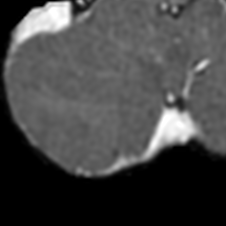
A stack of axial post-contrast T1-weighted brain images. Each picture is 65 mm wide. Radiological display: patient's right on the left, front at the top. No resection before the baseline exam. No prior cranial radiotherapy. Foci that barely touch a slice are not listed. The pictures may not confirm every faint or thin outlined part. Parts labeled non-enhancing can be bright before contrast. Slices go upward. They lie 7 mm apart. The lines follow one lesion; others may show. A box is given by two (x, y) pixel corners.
Slice 1: the lesion has no outline here.
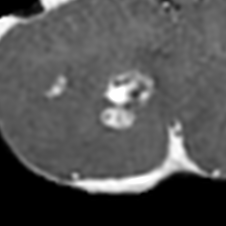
Slice 2: 20 × 15 mm, box (100, 68)-(156, 132).
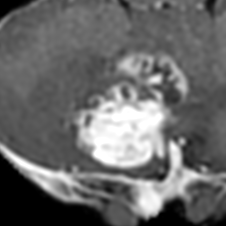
Slice 3: 38 × 29 mm, box (73, 51)-(188, 168).
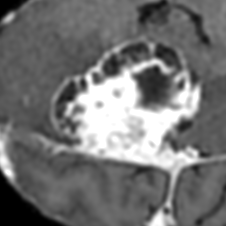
Slice 4: 44 × 36 mm, with a non-enhancing core, box (51, 38)-(200, 163).
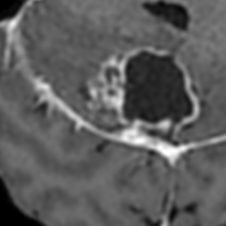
Slice 5: 34 × 29 mm, with a non-enhancing core, box (87, 46)-(200, 144).
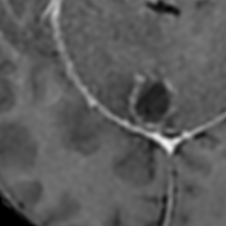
Slice 6: 19 × 16 mm, with a non-enhancing core, box (127, 65)-(181, 129).
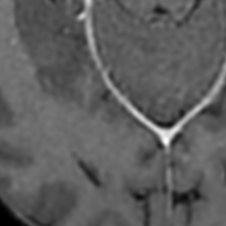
Slice 7: the lesion has no outline here.
{"lesion": "enhancing mass in the medial cerebellum, mostly on the right", "size": "44 × 36 mm axial, 34 mm high, 20 mL", "non-enhancing core": "28%"}